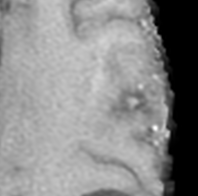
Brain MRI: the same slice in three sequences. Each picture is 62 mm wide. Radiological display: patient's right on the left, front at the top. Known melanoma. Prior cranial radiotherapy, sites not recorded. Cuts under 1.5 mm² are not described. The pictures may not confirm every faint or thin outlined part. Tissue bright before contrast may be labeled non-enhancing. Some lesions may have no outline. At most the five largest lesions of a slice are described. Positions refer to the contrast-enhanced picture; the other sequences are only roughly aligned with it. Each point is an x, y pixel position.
Unenhanced T1-weighted image.
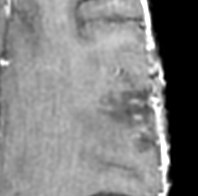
Contrast-enhanced T1-weighted image.
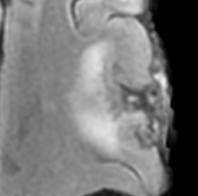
T2 FLAIR image.
A resection cavity of 16 × 11 mm lies in the left frontal lobe. T2/FLAIR-bright signal of 35 × 24 mm, edema or treatment change, borders it. Position: (144, 104). A resection cavity of 5 × 4 mm lies in the left frontal lobe. Position: (143, 140). There is enhancing tissue at the cavity margin in the left frontal lobe, measuring 2 mm. It barely stands out from the surrounding brain here. Position: (133, 101).